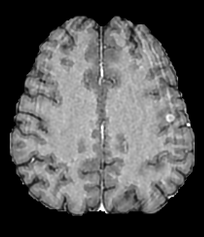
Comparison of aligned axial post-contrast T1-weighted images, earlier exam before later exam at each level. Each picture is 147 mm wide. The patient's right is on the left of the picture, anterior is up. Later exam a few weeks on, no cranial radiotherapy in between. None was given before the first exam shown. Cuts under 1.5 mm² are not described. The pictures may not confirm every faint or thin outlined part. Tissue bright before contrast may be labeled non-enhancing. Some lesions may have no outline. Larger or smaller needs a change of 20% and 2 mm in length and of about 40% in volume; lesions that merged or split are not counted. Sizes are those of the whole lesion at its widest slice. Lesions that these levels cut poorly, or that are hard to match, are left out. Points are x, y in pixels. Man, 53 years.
Level 1, earlier: lesion in the left frontoparietal region, 9 mm, (169, 118).
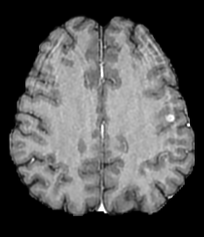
Level 1, later: the lesion in the left frontoparietal region has a volume of 0.21 mL, previously 0.21 mL, (170, 118).
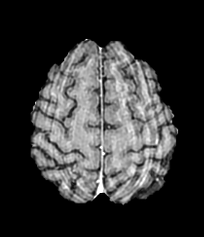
Level 2, earlier: lesion in the left frontoparietal region, 6 mm, (157, 140).
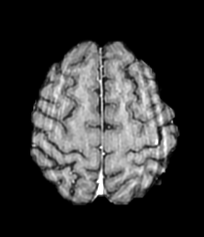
Level 2, later: the lesion in the left frontoparietal region measures 5 mm, previously 6 mm (volume 0.03 to 0.02 mL), (156, 141).
{"lesions described": 2}